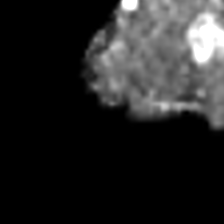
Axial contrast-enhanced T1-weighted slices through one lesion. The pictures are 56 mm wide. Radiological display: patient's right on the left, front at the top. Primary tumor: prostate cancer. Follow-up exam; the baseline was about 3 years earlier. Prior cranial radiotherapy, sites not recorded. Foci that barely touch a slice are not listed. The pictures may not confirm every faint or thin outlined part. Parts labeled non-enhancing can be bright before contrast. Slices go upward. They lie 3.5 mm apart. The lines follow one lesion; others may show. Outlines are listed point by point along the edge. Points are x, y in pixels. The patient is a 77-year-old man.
Slice 1: the lesion has no outline here.
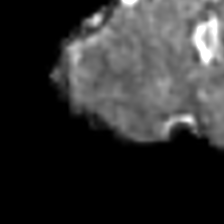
Slice 2: 7 × 6 mm, faint, outline 160,77 168,77 172,83 172,101 169,103 156,103 152,99 152,86.
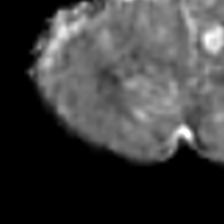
Slice 3: 19 × 16 mm, faint, outline 151,66 157,66 161,74 176,77 188,96 186,110 177,119 161,125 143,139 133,129 125,78 142,74.
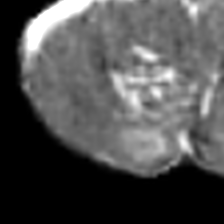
Slice 4: 29 × 22 mm, with a non-enhancing core, outline 136,46 151,49 164,66 177,66 197,87 186,118 170,132 169,152 152,161 131,158 122,149 124,107 108,81.
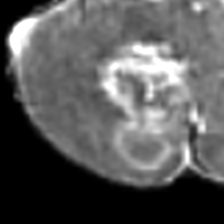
Slice 5: 33 × 25 mm, with a non-enhancing core, outline 126,40 168,40 190,62 193,103 158,171 133,170 112,147 121,114 96,67.
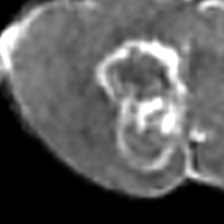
Slice 6: 35 × 24 mm, with a non-enhancing core, outline 126,37 157,37 187,62 187,129 163,173 139,173 115,151 115,108 93,82 96,61.
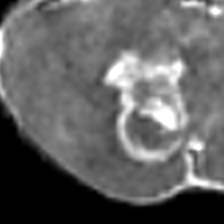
Slice 7: 32 × 22 mm, with a non-enhancing core, outline 127,49 162,49 186,62 189,129 163,172 142,169 116,142 121,107 105,70.
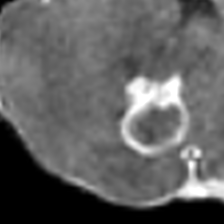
Slice 8: 25 × 19 mm, with a non-enhancing core, outline 135,74 180,75 181,94 189,106 186,140 161,153 148,167 122,141 125,84.
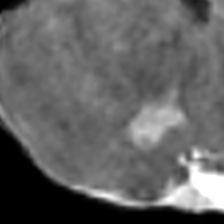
Slice 9: 15 × 10 mm, outline 170,99 186,115 186,124 175,125 158,144 133,141 130,123 138,117 141,107.
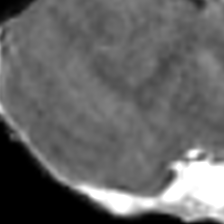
Slice 10: the lesion has no outline here.
{"lesion": "ring-enhancing metastasis in the right cerebellar hemisphere", "size": "35 × 24 mm axial, 27 mm high, 9.2 mL", "non-enhancing core": "30%"}